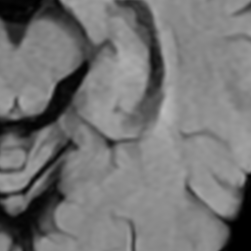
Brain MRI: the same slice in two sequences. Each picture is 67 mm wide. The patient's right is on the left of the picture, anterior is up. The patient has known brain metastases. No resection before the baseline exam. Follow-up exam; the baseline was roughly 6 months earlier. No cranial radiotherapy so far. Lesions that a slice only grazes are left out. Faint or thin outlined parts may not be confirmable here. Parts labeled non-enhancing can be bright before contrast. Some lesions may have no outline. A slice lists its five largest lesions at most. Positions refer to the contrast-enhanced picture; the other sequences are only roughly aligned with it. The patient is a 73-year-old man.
T2 FLAIR image.
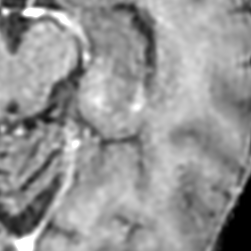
Contrast-enhanced T1-weighted image.
Findings: An enhancing metastasis, 6 × 3 mm, lies in the left temporal lobe. There is no edema around it at this level.
Impression: Enhancing metastasis in the left temporal lobe.